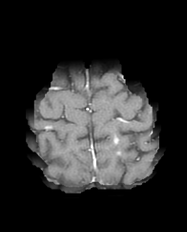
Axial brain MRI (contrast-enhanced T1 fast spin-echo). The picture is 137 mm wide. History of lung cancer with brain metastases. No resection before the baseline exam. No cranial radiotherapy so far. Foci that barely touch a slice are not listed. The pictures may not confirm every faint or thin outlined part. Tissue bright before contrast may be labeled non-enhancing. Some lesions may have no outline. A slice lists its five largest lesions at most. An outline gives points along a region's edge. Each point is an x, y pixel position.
Three lesions are outlined on this slice. In the right frontoparietal region there is a metastatic lesion, 8 × 3 mm. It has a part labeled non-enhancing. In the picture: outline (46, 125) (53, 126) (50, 129) (42, 129). An enhancing lesion, 8 × 5 mm, lies in the left frontoparietal region. It has a part labeled non-enhancing. Location in the picture: outline (117, 134) (119, 136) (119, 143) (113, 145) (113, 137). In the left frontoparietal region there is a metastasis, 10 × 4 mm. It has a part labeled non-enhancing. Location in the picture: outline (117, 116) (120, 116) (123, 119) (124, 119) (125, 120) (127, 120) (127, 121) (128, 123) (123, 123) (122, 122) (121, 122) (118, 120) (117, 120) (116, 119) (116, 117).